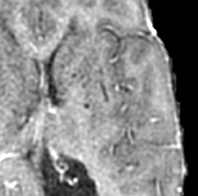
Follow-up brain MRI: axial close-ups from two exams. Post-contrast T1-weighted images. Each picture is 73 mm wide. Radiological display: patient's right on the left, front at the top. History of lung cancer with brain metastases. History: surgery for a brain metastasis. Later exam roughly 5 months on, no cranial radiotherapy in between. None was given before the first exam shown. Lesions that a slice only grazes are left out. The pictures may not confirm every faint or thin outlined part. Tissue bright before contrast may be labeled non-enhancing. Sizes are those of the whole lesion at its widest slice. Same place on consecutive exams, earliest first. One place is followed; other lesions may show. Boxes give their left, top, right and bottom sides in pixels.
First exam: no lesion outlined at this place.
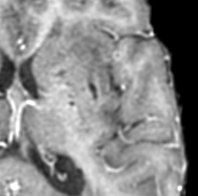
Second exam: 4 mm, 0.02 mL, box left=114, top=53, right=123, bottom=60.
- Target: a lesion in the left fronto-insular region.
- On the second exam, it has newly appeared (4 mm).